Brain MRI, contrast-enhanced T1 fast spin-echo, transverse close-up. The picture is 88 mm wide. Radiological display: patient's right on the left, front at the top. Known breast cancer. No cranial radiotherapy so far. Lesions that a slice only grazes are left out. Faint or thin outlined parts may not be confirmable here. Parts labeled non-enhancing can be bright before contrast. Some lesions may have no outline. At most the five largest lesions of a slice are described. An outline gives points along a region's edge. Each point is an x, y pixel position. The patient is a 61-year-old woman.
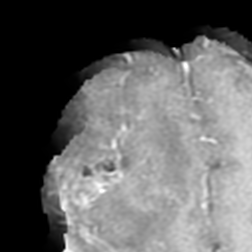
A resection cavity of 24 × 17 mm lies in the right frontal lobe. Position: outline (113, 147) (123, 151) (133, 169) (132, 174) (120, 184) (111, 184) (103, 188) (91, 201) (85, 200) (79, 203) (73, 186) (73, 177) (78, 167) (106, 152) (107, 156) (100, 164) (114, 163) (119, 153) (110, 151). There is enhancement along the surgical cavity in the right frontal lobe, measuring 14 mm long and up to 4 mm thick. It barely stands out from the surrounding brain here. In the picture: outline (103, 187) (108, 187) (110, 192) (103, 196) (88, 214) (81, 216) (74, 210) (75, 199) (80, 203) (85, 199) (90, 200). In the right frontal lobe there is enhancing tissue at the cavity margin, 12 × 6 mm in two parts. It is faint on this slice. Location in the picture: parts at outline (103, 148) (106, 148) (108, 151) (119, 152) (119, 156) (114, 164) (108, 166) (100, 165) (100, 161) (107, 154) (106, 153) (102, 153) and outline (116, 136) (119, 137) (122, 143) (122, 147) (121, 149) (118, 148) (110, 149) (109, 148) (109, 143) (111, 141) (114, 141).